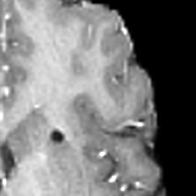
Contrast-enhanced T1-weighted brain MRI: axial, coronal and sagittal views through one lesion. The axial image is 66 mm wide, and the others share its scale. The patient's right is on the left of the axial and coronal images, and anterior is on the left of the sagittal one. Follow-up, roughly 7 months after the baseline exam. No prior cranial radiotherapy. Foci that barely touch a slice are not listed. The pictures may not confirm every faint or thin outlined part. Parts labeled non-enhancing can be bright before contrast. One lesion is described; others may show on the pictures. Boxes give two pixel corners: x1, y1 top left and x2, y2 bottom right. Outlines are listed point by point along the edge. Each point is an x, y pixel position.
Axial: 6 × 2 mm, outline 57,126 61,126 64,129 64,130 68,133 68,136 69,137 69,140 68,141 65,141 64,140 64,137 63,135 60,132.
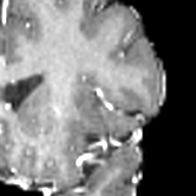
Coronal: 4 mm, box x1=54 y1=109 x2=62 y2=118.
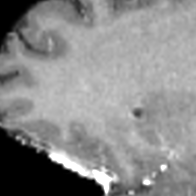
Sagittal: 4 mm, faint, box x1=128 y1=112 x2=137 y2=120.
{"lesion": "enhancing metastasis in the left deep gray matter", "size": "6 × 2 mm axial, 4 mm high, 0.02 mL"}